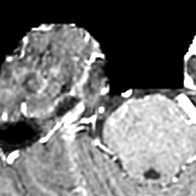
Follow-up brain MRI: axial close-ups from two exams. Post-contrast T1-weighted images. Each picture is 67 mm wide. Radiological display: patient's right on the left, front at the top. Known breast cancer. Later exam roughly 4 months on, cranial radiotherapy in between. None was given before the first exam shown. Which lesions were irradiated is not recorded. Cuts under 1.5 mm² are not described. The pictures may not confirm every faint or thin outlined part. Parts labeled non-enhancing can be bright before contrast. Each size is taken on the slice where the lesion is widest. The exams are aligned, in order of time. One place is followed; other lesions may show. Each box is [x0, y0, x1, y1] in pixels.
First exam: 2 mm, 0.004 mL, box [52, 69, 58, 73].
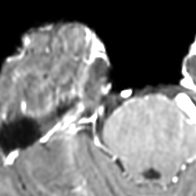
Second exam: no lesion outlined at this place.
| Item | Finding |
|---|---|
| Lesion | lesion in the right temporal lobe |
| Second exam | is no longer outlined (previously 2 mm) |